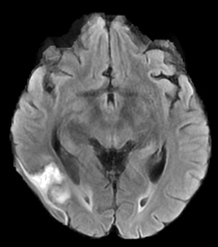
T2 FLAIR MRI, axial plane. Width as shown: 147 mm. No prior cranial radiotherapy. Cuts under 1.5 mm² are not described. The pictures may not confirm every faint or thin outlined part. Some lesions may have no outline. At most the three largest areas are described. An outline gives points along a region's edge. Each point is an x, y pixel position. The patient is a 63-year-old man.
The surgical cavity in the right cerebral hemisphere is bordered by 20 × 11 mm of bright signal, edema or treatment change. Extent of the bright signal: outline 65,177 73,184 72,196 64,204 54,204 52,198 61,192 61,189 64,186. A further patch of bright signal, 5 × 5 mm, borders the same cavity. Extent of the bright signal: outline 45,156 50,156 52,160 49,160 46,162.